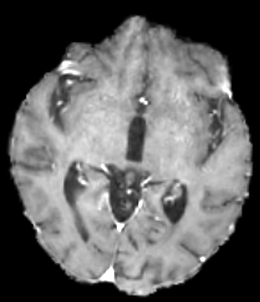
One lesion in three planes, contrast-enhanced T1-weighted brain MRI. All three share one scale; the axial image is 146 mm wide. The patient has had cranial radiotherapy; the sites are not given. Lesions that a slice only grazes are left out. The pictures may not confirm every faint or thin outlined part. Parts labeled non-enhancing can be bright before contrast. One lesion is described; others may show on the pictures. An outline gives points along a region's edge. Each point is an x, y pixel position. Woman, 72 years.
Axial: 11 × 6 mm, outline (104, 193) (108, 193) (108, 199) (105, 201) (105, 203) (107, 205) (107, 213) (104, 213) (101, 209) (97, 209) (101, 196).
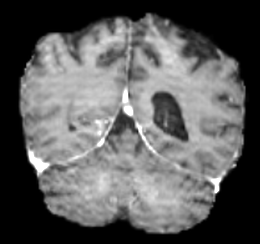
Coronal: 9 × 6 mm, outline (98, 126) (107, 126) (107, 132) (103, 137) (93, 134) (97, 131).
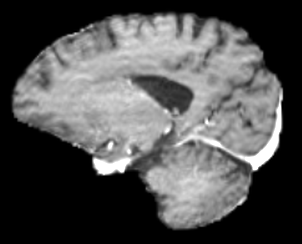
Sagittal: 11 × 7 mm, outline (195, 126) (209, 126) (213, 128) (212, 135) (201, 136) (201, 133) (199, 131) (193, 132) (193, 127).
Findings: The images show a ring-enhancing metastasis in the right parieto-occipital region. Overall size: 11 × 6 mm axially, 6 mm craniocaudally; volume 0.20 mL. About 35% of the lesion does not enhance.